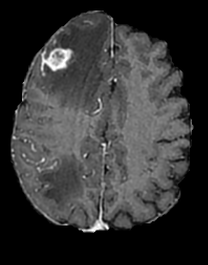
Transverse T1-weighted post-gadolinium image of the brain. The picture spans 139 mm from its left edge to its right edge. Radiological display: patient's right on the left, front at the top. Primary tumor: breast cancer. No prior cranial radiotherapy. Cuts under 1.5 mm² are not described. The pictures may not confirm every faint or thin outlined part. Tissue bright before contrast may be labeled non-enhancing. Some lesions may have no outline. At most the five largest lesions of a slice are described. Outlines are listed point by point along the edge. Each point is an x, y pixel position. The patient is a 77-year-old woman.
Findings: An enhancing metastasis, 20 × 15 mm, lies in the right frontal lobe. A non-enhancing core lies within it. Position: outline 55,48 71,49 73,55 65,69 52,71 44,60.
Impression: Metastasis in the right frontal lobe.